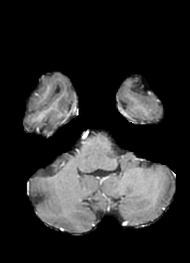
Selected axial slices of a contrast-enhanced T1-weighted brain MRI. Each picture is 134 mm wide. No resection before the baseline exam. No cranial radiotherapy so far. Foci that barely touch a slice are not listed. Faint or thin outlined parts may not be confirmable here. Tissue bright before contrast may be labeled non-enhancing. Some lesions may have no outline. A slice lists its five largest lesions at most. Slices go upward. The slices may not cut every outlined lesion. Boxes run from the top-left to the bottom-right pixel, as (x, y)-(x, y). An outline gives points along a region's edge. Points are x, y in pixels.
Slice 1: No metastasis recorded here.
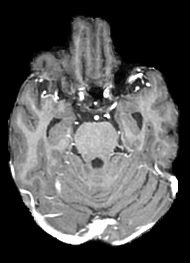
Slice 2: No lesion marked on this slice.
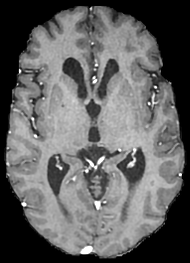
Slice 3: No metastasis is outlined at this level.
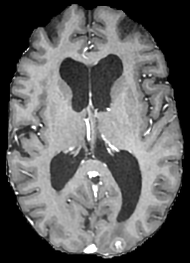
Slice 4: Enhancing lesion in the left occipital lobe, 13 × 12 mm, box (109, 236)-(126, 253).
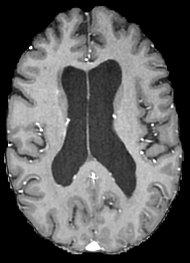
Slice 5: No lesion marked on this slice.
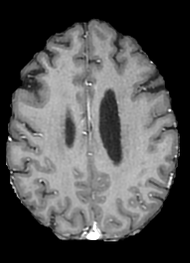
Slice 6: No lesion marked on this slice.
One metastasis of 13 × 12 mm (0.75 mL) lies in the left occipital lobe.